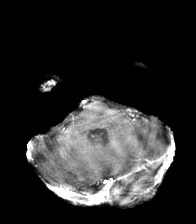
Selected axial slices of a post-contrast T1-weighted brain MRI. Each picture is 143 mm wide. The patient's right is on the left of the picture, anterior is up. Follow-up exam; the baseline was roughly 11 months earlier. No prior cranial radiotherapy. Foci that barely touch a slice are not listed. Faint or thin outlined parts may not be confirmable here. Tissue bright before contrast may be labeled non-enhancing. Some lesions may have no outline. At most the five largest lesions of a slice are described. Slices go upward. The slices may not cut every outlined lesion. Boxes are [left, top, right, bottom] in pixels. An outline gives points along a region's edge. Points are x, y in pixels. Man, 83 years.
Slice 1: No metastasis recorded here.
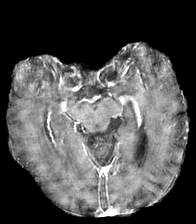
Slice 2: No lesion marked on this slice.
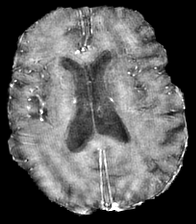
Slice 3: No metastasis is outlined at this level.
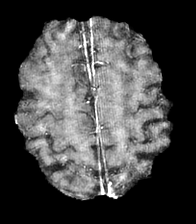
Slice 4: No lesion marked on this slice.
Findings: No enhancing metastasis is recorded on this study.